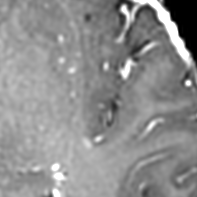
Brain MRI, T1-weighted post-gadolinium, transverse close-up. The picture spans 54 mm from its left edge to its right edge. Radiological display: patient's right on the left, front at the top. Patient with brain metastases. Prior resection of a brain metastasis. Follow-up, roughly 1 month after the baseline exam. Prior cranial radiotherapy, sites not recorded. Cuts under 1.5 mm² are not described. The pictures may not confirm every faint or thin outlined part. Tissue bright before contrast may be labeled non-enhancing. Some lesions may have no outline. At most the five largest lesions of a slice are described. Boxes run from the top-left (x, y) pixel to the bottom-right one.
A faint lesion in the left cerebral hemisphere measures 4 mm. Location in the picture: box (81, 137) to (91, 149).